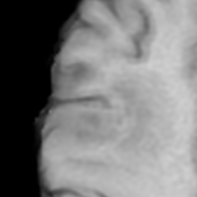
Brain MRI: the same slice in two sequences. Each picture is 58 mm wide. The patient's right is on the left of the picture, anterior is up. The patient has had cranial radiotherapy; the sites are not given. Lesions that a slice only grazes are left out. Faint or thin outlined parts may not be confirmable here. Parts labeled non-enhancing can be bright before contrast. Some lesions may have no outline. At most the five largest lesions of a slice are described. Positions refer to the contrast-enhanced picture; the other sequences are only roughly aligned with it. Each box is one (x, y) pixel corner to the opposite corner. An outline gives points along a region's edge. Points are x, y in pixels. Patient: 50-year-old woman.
Pre-contrast T1-weighted image.
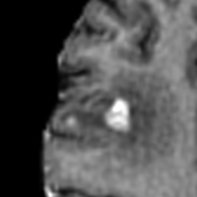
Contrast-enhanced T1-weighted image.
- In the right frontal lobe there is a metastasis, 4 mm. In the picture: box (65, 115) to (77, 127).
- In the right frontal lobe there is a metastasis, 11 × 10 mm. Location in the picture: outline 116,96 126,96 129,99 129,112 132,117 130,132 112,132 103,121 106,108.